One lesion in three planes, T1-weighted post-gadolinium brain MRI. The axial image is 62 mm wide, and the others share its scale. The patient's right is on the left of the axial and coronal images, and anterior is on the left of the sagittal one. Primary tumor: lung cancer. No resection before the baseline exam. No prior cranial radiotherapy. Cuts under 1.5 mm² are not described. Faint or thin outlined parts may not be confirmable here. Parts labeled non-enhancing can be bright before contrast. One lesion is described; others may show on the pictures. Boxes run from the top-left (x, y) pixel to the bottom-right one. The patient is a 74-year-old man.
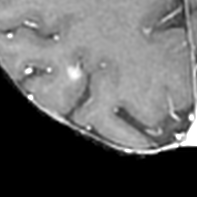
Axial: 6 × 5 mm, box (65, 64) to (83, 81).
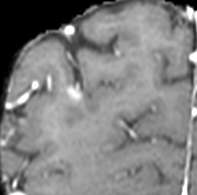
Coronal: 7 × 5 mm, box (65, 85) to (83, 101).
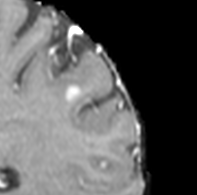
Sagittal: 6 × 5 mm, box (63, 85) to (80, 101).
{"lesion": "metastasis in the right parietal lobe", "size": "6 × 5 mm axial, 5 mm high, 0.07 mL"}